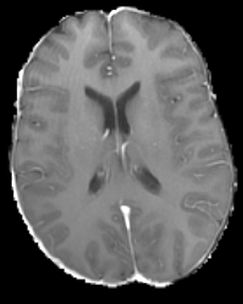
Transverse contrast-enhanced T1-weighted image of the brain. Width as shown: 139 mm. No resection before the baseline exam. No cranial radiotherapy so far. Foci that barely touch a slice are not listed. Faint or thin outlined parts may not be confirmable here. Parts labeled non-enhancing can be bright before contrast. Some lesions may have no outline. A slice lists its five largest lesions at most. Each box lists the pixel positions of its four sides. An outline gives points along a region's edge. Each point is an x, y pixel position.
A thin, surface-based enhancing metastasis, 150 mm long and up to 4 mm thick, lies over the right cerebral hemisphere. Location in the picture: (22, 72). A faint lesion at the surface of the right frontal lobe measures 4 mm. Position: box left=59, top=18, right=65, bottom=24. There is a plaque-like enhancing deposit over the left frontal region, measuring 64 mm from end to end in three parts. It barely stands out from the surrounding brain here. In the picture: parts at outline (143, 10) (145, 12) (150, 12) (152, 16) (164, 17) (167, 21) (173, 21) (179, 24) (185, 30) (185, 32) (190, 35) (192, 40) (196, 42) (197, 49) (204, 57) (204, 61) (197, 56) (194, 50) (189, 48) (184, 38) (171, 25) (166, 22) (159, 22) (153, 18) (145, 16) and box left=205, top=79, right=209, bottom=89 and box left=212, top=93, right=213, bottom=98.